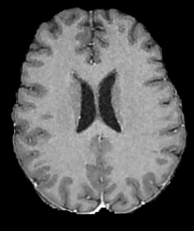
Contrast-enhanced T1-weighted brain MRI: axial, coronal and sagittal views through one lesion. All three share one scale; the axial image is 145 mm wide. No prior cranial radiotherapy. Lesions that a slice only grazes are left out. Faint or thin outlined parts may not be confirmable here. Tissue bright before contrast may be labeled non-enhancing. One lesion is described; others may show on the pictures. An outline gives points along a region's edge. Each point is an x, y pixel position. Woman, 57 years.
Axial: 16 mm from end to end in two parts, faint, parts at (168, 178) and (172, 170).
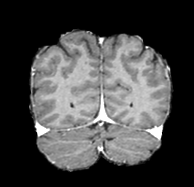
Coronal: 8 × 4 mm, outline 167,66 170,68 170,71 168,71 167,72 167,73 168,74 168,77 166,77 165,76 165,73 164,72.
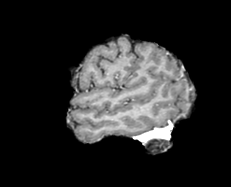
Sagittal: 8 × 4 mm, outline 182,66 184,66 185,70 183,72 184,77 181,77 179,74.
The images show a sheet-like enhancing lesion over the left parieto-occipital region. It extends over 16 mm in the axial plane and 8 mm in height; volume 0.08 mL.